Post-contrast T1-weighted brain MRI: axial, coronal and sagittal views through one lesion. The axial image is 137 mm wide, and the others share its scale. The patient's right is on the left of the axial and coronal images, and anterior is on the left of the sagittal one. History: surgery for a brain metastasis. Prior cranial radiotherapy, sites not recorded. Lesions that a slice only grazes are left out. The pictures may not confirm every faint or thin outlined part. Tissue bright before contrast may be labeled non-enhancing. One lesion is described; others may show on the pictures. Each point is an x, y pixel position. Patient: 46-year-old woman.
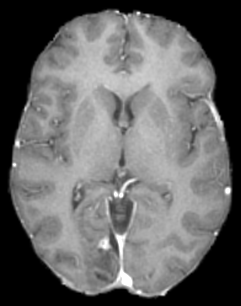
Axial: 8 × 8 mm, (104, 244).
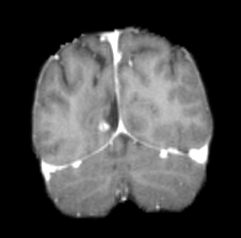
Coronal: 7 × 7 mm, (104, 126).
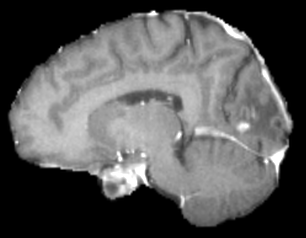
Sagittal: 8 × 6 mm, (243, 126).
- The images show enhancement along the surgical cavity in the right occipital lobe.
- It extends over 8 mm in the axial plane and 6 mm in height; volume 0.16 mL.